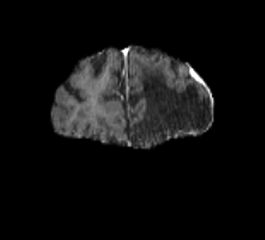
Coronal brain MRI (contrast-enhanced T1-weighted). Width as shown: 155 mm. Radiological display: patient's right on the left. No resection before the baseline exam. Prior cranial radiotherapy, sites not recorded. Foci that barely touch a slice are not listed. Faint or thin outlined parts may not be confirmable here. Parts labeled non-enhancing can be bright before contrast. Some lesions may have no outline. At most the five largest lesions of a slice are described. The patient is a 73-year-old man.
{"lesion 1": "plaque-like enhancing deposit over the left frontal region, 26 mm long and up to 4 mm thick"}